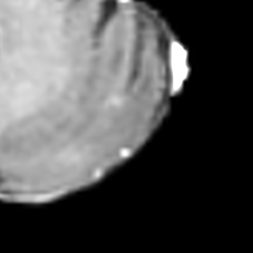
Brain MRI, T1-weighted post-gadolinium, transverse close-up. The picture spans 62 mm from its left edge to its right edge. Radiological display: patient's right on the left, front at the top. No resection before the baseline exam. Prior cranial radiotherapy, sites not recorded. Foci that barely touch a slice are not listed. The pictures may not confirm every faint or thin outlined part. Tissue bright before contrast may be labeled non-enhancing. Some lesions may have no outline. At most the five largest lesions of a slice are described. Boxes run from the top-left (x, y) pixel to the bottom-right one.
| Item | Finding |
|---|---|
| Lesion 1 | lesion in the left cerebellar hemisphere, 4 mm, faint; box (108, 93) to (120, 107) |